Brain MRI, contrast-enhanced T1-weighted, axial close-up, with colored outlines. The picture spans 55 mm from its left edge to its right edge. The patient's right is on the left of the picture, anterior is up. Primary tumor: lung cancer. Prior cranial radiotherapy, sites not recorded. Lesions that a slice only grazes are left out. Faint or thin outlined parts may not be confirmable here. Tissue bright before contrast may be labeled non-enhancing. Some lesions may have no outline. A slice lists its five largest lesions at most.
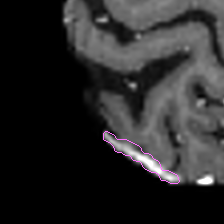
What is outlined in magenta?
Over the right parietal region there is a thin, surface-based enhancing metastasis, 22 mm long and up to 3 mm thick.